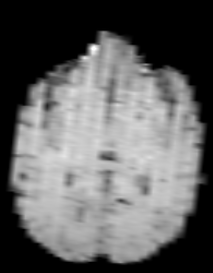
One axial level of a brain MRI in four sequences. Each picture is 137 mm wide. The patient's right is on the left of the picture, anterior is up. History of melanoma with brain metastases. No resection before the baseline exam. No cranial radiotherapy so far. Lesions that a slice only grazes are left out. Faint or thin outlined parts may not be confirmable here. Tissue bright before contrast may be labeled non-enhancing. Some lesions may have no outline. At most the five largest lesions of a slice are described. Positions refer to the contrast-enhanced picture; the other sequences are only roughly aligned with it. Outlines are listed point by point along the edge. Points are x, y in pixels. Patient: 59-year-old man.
Unenhanced T1-weighted image.
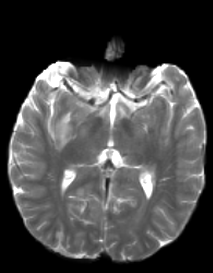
T2-weighted image.
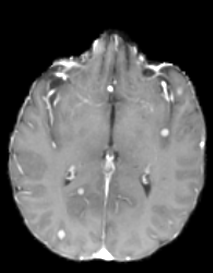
Contrast-enhanced T1-weighted image.
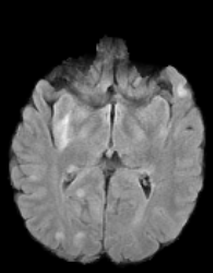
FLAIR image.
{"lesions on this slice": 4, "lesion 1": "enhancing lesion in the right parieto-occipital region, 7 × 5 mm; outline 60,229 63,229 63,231 66,234 62,240 58,237 58,232", "lesion 2": "enhancing lesion in the right parietal lobe, 5 × 4 mm; outline 77,189 84,189 84,194 79,194", "lesion 3": "enhancing lesion in the left subinsular region, 6 × 6 mm; outline 163,128 167,128 169,131 167,136 159,135", "lesion 4": "enhancing nodule in the left temporo-insular region, 6 × 4 mm, edema 9 × 6 mm; outline 178,87 182,88 182,95 178,95"}